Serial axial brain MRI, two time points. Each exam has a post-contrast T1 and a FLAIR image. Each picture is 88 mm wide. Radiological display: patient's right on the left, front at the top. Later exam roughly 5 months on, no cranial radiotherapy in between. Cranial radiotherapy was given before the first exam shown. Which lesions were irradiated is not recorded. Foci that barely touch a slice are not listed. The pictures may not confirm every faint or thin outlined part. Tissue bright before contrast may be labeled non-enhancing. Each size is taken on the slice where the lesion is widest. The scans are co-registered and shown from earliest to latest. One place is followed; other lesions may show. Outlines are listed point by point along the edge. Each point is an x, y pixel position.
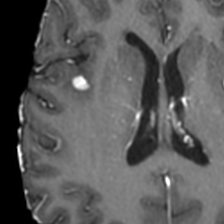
First exam: 8 × 6 mm, 0.17 mL, outline 79,75 87,80 90,89 81,91 73,87 73,77.
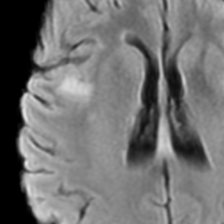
First exam, FLAIR: edema 13 × 8 mm at this level, 0.80 mL in all.
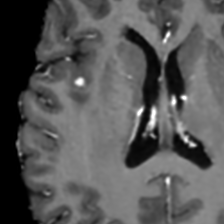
Second exam: 6 × 4 mm, 0.06 mL, outline 78,76 84,77 86,82 80,88 73,85 74,79.
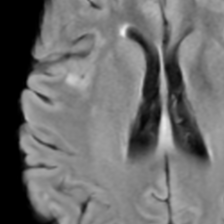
Second exam, FLAIR: edema 11 × 7 mm at this level, 0.32 mL in all.
- A metastasis in the right fronto-insular region is followed.
- On the second exam, it is smaller: 6 mm, previously 8 mm (volume 0.17 to 0.06 mL).